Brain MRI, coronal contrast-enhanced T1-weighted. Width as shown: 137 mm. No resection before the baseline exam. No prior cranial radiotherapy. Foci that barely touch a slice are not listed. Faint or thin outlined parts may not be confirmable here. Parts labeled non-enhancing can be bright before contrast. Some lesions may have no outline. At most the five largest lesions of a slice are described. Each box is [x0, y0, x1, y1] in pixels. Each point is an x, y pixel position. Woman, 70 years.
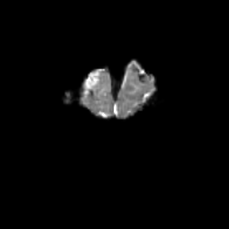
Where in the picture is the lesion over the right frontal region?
Box [84, 71, 100, 92].
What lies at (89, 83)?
A plaque-like enhancing deposit over the right frontal region measures 15 mm long and up to 5 mm thick.
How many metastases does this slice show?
One: 15 mm long and up to 5 mm thick over the right frontal region.